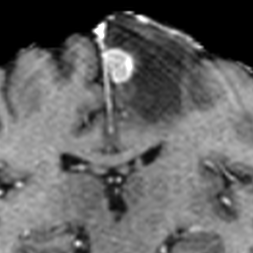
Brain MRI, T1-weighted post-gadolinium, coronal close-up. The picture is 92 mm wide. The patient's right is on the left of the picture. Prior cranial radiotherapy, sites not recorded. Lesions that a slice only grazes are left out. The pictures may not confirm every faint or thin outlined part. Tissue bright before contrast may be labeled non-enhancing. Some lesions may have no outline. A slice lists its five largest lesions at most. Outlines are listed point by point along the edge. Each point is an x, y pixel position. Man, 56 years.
- A metastasis, 14 × 12 mm, lies in the left frontal lobe. Position: outline 110,48 121,48 135,57 136,73 131,75 129,82 113,83 104,69 103,55.